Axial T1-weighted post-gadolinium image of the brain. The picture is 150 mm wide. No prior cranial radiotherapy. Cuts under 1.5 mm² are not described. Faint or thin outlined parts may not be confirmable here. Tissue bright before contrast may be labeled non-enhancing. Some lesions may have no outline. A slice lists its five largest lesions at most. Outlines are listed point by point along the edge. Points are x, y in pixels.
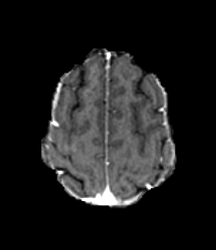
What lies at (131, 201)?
A sheet-like enhancing lesion, 15 mm long and up to 4 mm thick, lies over the left parieto-occipital region.
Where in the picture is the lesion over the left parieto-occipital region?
Outline 136,196 141,196 141,199 140,199 138,202 135,202 134,204 131,205 122,206 125,204 125,201 128,201 129,199 133,199 135,198.